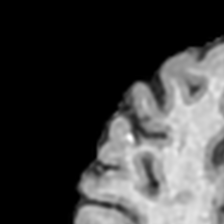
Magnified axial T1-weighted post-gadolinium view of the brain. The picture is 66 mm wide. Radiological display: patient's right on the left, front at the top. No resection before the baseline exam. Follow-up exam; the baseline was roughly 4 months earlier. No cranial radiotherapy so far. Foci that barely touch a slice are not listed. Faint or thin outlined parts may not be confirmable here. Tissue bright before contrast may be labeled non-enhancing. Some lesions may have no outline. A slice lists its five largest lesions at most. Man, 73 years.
- There is an enhancing metastasis in the right frontal lobe, measuring 3 mm.